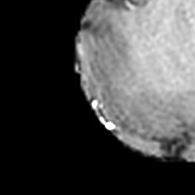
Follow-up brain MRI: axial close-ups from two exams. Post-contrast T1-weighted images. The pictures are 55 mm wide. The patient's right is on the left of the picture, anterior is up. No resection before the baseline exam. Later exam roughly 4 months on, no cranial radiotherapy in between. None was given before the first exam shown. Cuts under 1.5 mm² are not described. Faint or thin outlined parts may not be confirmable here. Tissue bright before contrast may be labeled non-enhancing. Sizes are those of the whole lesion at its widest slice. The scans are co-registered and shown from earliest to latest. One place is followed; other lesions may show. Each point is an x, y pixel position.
First exam: no lesion outlined at this place.
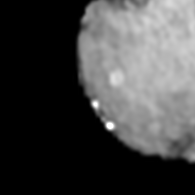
Second exam: 5 × 5 mm, 0.07 mL, (116, 79).
- The images follow a metastasis in the right cerebellar hemisphere.
- On the second exam, it is new, measuring 5 mm.